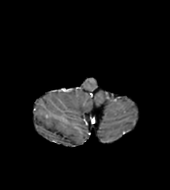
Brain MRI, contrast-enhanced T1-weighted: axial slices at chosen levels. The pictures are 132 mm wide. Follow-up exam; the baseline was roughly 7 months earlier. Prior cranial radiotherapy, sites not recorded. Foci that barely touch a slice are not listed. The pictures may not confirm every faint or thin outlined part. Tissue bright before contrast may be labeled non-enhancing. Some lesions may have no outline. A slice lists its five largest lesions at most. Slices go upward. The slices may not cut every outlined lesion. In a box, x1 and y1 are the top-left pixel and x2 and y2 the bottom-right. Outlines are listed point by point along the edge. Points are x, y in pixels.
Slice 1: Enhancing nodule in the right cerebellar hemisphere, 4 mm.
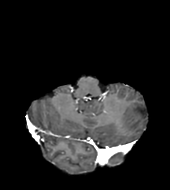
Slice 2: No metastasis is outlined at this level.
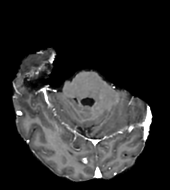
Slice 3: Enhancing nodule in the paramedian occipital region, 6 × 5 mm.
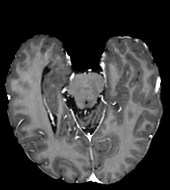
Slice 4: No metastasis recorded here.
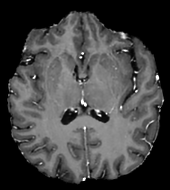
Slice 5: No metastasis is outlined at this level.
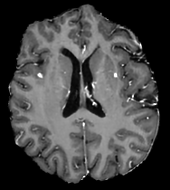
Slice 6: Metastasis in the right frontal lobe, 6 × 5 mm; enhancing lesion in the left deep gray matter, 6 × 5 mm.
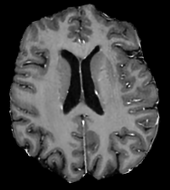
Slice 7: Poorly enhancing lesion in the paramedian parietal region, 2 mm, box x1=88 y1=151 x2=90 y2=154; lesion in the left deep gray matter, 2 mm, box x1=113 y1=74 x2=115 y2=77.
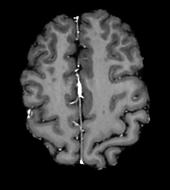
Slice 8: Enhancing lesion at the surface of the right frontal lobe, 8 × 5 mm; lesion in the right frontal lobe, 2 mm, box x1=69 y1=77 x2=71 y2=79.
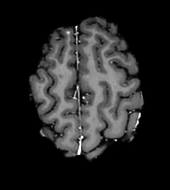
Slice 9: Enhancing nodule in the right frontal lobe, 4 mm.
Findings: Number of metastases: eight; total tumor volume 0.40 mL. The largest by volume, 8 × 5 mm, is at the surface of the right frontal lobe. Supratentorial: seven; infratentorial: one.
Impression: Multiple brain metastases.